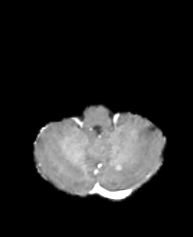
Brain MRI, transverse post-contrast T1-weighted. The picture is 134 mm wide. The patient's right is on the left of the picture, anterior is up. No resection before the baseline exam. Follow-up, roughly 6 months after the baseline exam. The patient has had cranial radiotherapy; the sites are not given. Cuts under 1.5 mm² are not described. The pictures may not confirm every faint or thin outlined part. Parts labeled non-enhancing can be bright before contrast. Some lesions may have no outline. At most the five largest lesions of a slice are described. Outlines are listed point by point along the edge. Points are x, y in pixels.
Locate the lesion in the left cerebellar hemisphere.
Outline (115, 165) (122, 165) (122, 170) (121, 171) (115, 170) (114, 167).
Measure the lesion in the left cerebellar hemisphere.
About 6 × 5 mm.